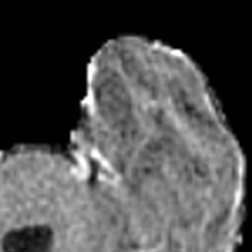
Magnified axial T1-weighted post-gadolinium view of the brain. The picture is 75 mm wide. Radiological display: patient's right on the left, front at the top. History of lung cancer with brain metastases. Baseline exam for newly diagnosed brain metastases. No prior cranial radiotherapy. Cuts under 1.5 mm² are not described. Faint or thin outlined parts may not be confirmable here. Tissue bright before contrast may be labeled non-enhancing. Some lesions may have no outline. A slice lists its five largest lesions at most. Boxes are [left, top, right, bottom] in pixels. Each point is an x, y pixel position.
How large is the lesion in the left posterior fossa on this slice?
About 9 × 7 mm.
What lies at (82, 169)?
In the left posterior fossa there is a metastasis, 9 × 7 mm.